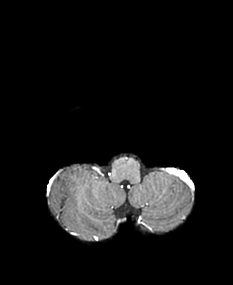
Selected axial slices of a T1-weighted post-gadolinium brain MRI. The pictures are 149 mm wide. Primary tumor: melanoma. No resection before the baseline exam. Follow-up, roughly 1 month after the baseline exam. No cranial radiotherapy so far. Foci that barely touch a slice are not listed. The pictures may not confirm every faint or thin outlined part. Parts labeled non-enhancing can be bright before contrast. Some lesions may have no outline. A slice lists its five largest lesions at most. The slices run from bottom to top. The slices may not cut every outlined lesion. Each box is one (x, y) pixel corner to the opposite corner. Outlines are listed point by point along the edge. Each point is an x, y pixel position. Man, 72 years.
Slice 1: No metastasis recorded here.
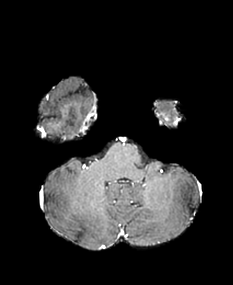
Slice 2: Lesion in the cerebellum near the midline, 2 mm, box (125, 199) to (127, 201).
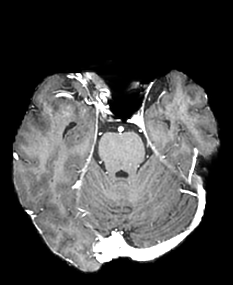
Slice 3: No metastasis is outlined at this level.
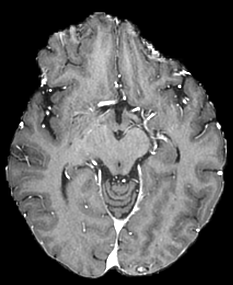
Slice 4: Metastatic lesion in the left occipital lobe, 12 × 7 mm, box (134, 259) to (150, 272).
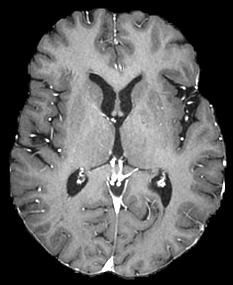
Slice 5: No lesion marked on this slice.
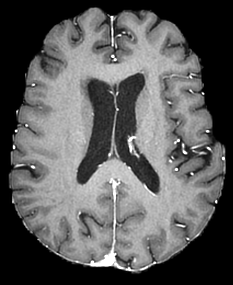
Slice 6: No metastasis is outlined at this level.
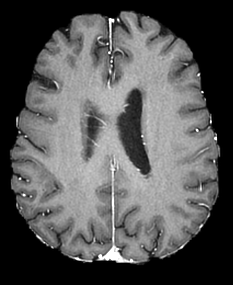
Slice 7: No lesion marked on this slice.
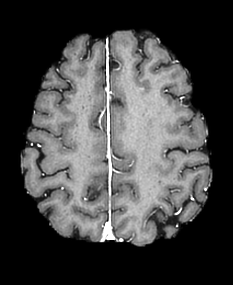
Slice 8: Metastasis in the paramedian frontoparietal region, 14 × 2 mm, box (109, 157) to (112, 179).
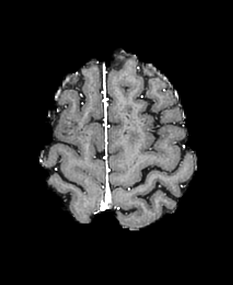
Slice 9: No metastasis recorded here.
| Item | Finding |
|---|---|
| Metastases on these slices | 3 |
| Largest by volume | 12 × 7 mm in the left occipital lobe |